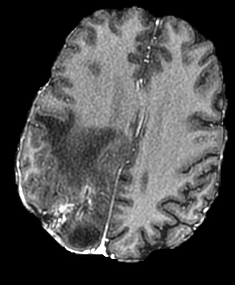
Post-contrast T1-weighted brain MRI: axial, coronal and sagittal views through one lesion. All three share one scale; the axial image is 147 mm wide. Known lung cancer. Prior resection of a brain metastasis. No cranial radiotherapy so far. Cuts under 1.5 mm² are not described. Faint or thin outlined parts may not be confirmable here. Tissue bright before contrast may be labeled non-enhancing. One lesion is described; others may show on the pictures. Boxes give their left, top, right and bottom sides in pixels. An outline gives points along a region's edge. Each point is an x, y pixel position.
Axial: 32 × 22 mm in four parts, largest parts at box left=51, top=201, right=75, bottom=215 and box left=75, top=213, right=84, bottom=222 and box left=78, top=180, right=95, bottom=210.
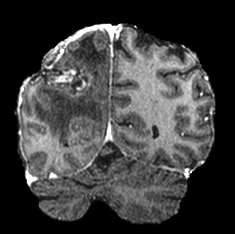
Coronal: 24 × 14 mm in two parts, parts at box left=55, top=69, right=78, bottom=83 and outline (82, 68) (85, 68) (85, 71) (84, 72) (87, 75) (90, 74) (93, 76) (92, 79) (92, 84) (91, 86) (87, 89) (83, 89) (82, 87) (82, 83) (83, 81) (85, 82) (87, 82) (89, 80) (89, 77) (88, 76) (82, 76) (79, 77) (81, 73) (80, 70).
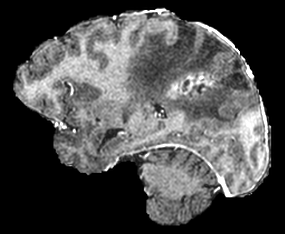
Sagittal: 31 × 14 mm in two parts, parts at outline (198, 72) (204, 72) (206, 75) (210, 74) (210, 78) (214, 80) (213, 87) (206, 87) (204, 84) (194, 87) (193, 84) (190, 84) (190, 82) (187, 80) (182, 85) (183, 95) (180, 95) (177, 100) (171, 100) (167, 94) (170, 84) (178, 81) (188, 74) (196, 76) and box left=202, top=88, right=205, bottom=92.
- There is enhancement along the surgical cavity in the right parietal lobe.
- It extends over 32 mm in the axial plane and 24 mm in height; volume 2.4 mL.